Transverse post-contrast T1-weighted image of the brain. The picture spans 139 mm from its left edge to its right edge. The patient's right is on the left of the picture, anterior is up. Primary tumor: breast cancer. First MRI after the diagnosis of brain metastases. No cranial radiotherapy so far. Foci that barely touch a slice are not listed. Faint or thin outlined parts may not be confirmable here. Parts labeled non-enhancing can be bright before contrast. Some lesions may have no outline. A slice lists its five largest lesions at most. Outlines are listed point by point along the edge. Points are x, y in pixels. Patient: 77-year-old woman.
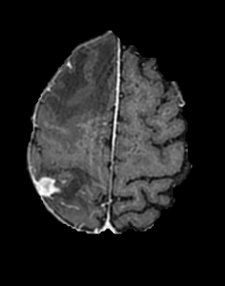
{"lesion 1": "enhancing lesion in the right parietal lobe, 16 × 12 mm, small non-enhancing parts; outline 42,176 54,178 61,191 49,197 41,194 37,184"}